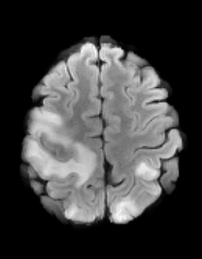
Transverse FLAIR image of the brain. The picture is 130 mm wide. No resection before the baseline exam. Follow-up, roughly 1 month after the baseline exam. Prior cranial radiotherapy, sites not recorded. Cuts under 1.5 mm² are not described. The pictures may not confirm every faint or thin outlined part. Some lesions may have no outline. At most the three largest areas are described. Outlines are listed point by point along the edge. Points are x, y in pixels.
Confluent edema of 57 × 38 mm surrounds two lesions, the largest 13 × 12 mm in the right frontoparietal region. Extent of the bright signal: outline (36, 109) (50, 110) (59, 114) (63, 121) (60, 129) (73, 142) (81, 143) (95, 153) (94, 174) (81, 186) (76, 185) (76, 177) (72, 174) (63, 179) (53, 175) (44, 178) (25, 157) (27, 136) (40, 139) (40, 143) (60, 160) (67, 160) (74, 156) (74, 151) (69, 147) (67, 149) (44, 142) (41, 136) (43, 126) (37, 121) (33, 122) (33, 113), except outline (81, 154) (84, 154) (84, 155) (88, 158) (88, 161) (81, 161) (80, 160) (80, 155). Bright signal of 15 × 10 mm, edema or treatment change, borders a 13 × 11 mm lesion in the left parieto-occipital region. Extent of the bright signal: outline (124, 197) (128, 197) (131, 200) (135, 201) (136, 211) (134, 213) (126, 207) (119, 207) (113, 209) (114, 204) (121, 199) (123, 199). Bright signal of 10 × 7 mm, edema or treatment change, borders an 11 × 10 mm lesion in the left parietal lobe. Extent of the bright signal: outline (142, 161) (146, 161) (146, 162) (148, 163) (146, 167) (144, 167) (142, 169) (142, 174) (143, 177) (136, 174) (136, 167).